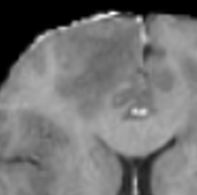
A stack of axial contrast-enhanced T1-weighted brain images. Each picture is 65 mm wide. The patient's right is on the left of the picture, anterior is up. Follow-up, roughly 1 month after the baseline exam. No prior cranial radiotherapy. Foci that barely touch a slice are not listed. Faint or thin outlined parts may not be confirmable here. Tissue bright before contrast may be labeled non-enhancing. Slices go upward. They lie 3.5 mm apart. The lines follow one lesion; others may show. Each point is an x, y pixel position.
Slice 1: the lesion has no outline here.
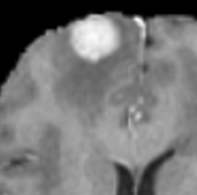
Slice 2: 18 × 16 mm, (93, 39).
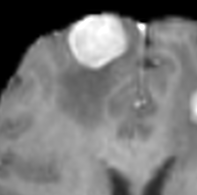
Slice 3: 21 × 20 mm, (94, 41).
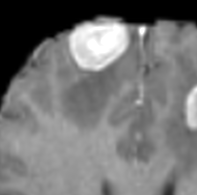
Slice 4: 22 × 18 mm, (95, 45).
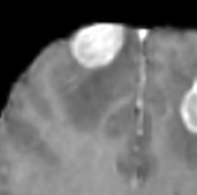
Slice 5: 20 × 16 mm, (96, 46).
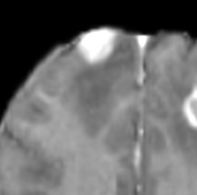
Slice 6: 15 × 11 mm, (97, 46).
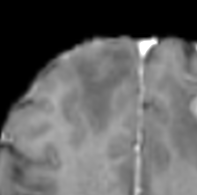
Slice 7: 3 mm, faint, (96, 46).
- The images show an enhancing lesion in the right frontal lobe.
- Overall size: 22 × 18 mm axially, 20 mm craniocaudally; volume 3.8 mL.